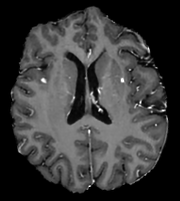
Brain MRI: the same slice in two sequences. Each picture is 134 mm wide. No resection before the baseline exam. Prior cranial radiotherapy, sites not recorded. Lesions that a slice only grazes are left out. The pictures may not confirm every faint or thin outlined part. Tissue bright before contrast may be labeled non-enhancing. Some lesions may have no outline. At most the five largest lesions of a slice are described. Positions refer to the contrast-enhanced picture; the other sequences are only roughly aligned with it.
Post-contrast T1-weighted image.
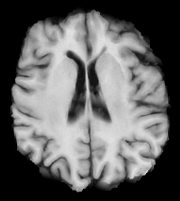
Unenhanced T1-weighted image.
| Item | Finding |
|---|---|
| Lesions on this slice | 2 |
| Lesion 1 | metastasis in the right frontal lobe, 6 × 4 mm |
| Lesion 2 | enhancing lesion in the left deep gray matter, 6 × 4 mm |